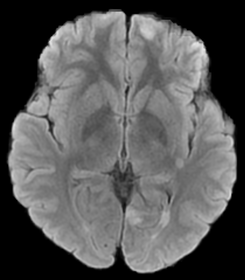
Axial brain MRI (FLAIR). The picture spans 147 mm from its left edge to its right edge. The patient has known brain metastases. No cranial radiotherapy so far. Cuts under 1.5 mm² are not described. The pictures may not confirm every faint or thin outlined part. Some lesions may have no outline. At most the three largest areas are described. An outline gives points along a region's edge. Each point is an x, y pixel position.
Findings: A lesion of 3 mm in the left frontal lobe has surrounding bright signal, in keeping with edema, over 11 × 8 mm. Extent of the bright signal: outline (145, 22) (150, 23) (155, 31) (154, 38) (151, 40) (146, 39) (140, 31) (140, 26). Bright signal of 7 × 5 mm, edema or treatment change, borders a 10 × 7 mm lesion in the left parieto-occipital region. Extent of the bright signal: outline (137, 213) (139, 214) (139, 216) (140, 217) (140, 222) (139, 223) (132, 223) (131, 222) (131, 220) (132, 219) (133, 219) (136, 216) (136, 215) (137, 214).
Impression: Perilesional edema.